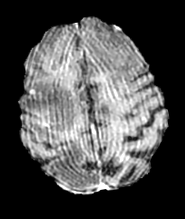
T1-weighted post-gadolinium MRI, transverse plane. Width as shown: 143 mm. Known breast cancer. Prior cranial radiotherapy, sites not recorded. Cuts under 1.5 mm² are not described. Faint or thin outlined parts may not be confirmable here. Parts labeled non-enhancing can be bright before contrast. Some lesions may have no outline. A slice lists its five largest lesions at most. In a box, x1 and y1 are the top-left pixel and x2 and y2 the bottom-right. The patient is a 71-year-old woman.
Findings: Three lesions are outlined on this slice. An enhancing metastasis in the right frontal lobe measures 6 × 6 mm. Position: box x1=29 y1=89 x2=36 y2=95. In the right frontal lobe there is an enhancing mass, 17 × 14 mm. In the picture: box x1=35 y1=110 x2=51 y2=129. There is an enhancing lesion in the left frontal lobe, measuring 4 mm. In the picture: box x1=133 y1=110 x2=137 y2=114.
Impression: Multiple brain metastases.